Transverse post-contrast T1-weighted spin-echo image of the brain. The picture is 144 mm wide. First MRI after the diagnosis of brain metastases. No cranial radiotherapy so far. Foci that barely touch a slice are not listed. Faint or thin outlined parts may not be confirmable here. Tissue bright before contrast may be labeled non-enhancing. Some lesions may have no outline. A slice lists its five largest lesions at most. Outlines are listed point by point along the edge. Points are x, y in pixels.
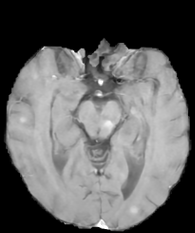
- A poorly enhancing lesion, 7 × 5 mm, lies in the right temporal lobe. In the picture: outline 24,115 27,115 28,118 24,123 20,121 20,118.
- In the left occipital lobe there is a lesion, 8 × 7 mm. It is faint on this slice. Position: outline 132,202 137,203 139,206 139,210 136,213 130,211 130,203.